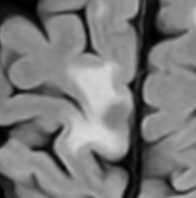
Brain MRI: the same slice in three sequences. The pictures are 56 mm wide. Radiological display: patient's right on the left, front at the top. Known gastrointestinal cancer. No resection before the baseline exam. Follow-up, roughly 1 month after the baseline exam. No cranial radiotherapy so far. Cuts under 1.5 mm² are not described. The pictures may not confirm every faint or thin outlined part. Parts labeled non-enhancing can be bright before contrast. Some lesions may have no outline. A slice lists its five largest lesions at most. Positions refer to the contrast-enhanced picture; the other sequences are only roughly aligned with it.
FLAIR image.
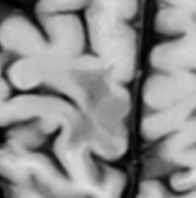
Unenhanced T1-weighted image.
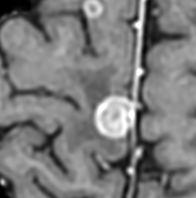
Post-contrast T1-weighted image.
An enhancing metastasis in the right frontal lobe measures 7 × 6 mm in the part shown. A non-enhancing core lies within it. There is an enhancing metastasis in the right frontoparietal region, measuring 14 × 12 mm. A small part of it does not enhance. Surrounding edema measures 29 × 24 mm on this slice.